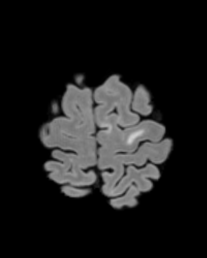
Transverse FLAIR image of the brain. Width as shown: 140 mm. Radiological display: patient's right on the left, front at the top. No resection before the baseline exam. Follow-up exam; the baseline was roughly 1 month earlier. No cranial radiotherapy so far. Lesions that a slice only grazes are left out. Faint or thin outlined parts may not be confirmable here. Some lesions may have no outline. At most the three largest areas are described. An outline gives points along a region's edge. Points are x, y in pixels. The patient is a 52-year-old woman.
Findings: Edema of 15 × 7 mm is seen at this level, with no outlined lesion in it. Extent of the bright signal: outline 141,129 145,131 144,135 132,145 127,145 126,139 128,136 135,130.